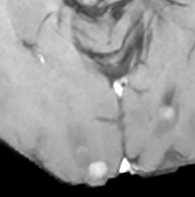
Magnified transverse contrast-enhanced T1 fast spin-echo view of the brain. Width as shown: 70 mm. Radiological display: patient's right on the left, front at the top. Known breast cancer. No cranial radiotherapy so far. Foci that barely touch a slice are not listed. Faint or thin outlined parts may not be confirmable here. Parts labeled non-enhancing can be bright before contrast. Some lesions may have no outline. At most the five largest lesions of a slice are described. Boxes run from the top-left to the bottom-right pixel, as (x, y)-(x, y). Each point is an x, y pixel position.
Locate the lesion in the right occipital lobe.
Box (86, 157)-(109, 178).
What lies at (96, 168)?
In the right occipital lobe there is an enhancing nodule, 9 × 8 mm.
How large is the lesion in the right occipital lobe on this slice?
About 9 × 8 mm.